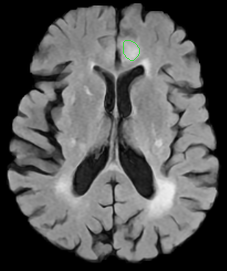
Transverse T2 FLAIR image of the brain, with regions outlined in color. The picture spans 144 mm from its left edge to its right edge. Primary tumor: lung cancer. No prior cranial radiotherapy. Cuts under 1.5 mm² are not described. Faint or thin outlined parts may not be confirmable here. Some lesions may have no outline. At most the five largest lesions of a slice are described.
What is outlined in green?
Edema, covering 0.9 cm² of this slice.